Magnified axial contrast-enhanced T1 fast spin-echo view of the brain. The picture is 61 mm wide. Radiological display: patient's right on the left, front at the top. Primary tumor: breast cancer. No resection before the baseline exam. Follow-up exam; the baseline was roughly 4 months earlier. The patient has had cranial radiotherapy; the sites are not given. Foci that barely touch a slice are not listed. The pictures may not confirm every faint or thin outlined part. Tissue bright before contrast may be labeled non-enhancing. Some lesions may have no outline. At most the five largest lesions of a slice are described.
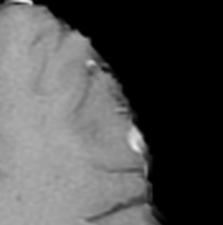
Findings: An enhancing metastasis, 9 × 4 mm, lies at the surface of the left frontal lobe.
Impression: Metastasis at the surface of the left frontal lobe.